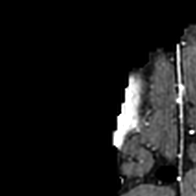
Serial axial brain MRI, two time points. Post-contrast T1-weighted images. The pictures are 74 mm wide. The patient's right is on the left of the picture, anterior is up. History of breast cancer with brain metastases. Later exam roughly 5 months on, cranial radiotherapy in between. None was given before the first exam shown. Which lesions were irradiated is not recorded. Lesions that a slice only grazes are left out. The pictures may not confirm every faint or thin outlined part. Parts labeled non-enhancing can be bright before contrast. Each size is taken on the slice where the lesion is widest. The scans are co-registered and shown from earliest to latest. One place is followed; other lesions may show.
First exam: 29 mm across, 0.88 mL.
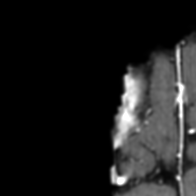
Second exam: 30 mm across, 1.1 mL.
The images follow a sheet-like enhancing lesion over the right frontal region. On the second exam, it measures 30 mm against 29 mm before (volume 0.88 to 1.1 mL).